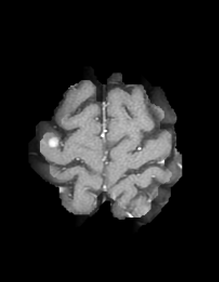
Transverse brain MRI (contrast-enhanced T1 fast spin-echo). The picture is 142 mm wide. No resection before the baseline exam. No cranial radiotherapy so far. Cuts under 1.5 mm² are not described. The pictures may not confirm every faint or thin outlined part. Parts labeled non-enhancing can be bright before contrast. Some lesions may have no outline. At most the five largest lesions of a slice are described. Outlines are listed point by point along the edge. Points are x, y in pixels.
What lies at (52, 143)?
An enhancing nodule in the right frontal region measures 9 × 8 mm.
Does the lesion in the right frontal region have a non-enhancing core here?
No non-enhancing core is outlined in it.
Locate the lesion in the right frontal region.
Outline 52,137 61,142 56,149 49,149 46,143.